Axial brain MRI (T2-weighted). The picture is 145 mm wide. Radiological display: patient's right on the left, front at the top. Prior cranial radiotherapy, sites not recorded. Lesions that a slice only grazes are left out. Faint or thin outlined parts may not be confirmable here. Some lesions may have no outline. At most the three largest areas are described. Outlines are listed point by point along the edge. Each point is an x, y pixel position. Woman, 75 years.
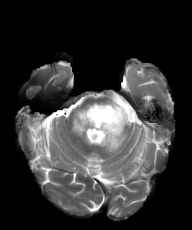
{"edema 1": "46 × 41 mm in the brainstem; outline 109,96 125,106 128,135 117,150 104,153 104,134 91,129 84,136 78,136 73,129 73,111 78,105, leaving out outline 92,105 106,105 113,109 112,127 105,127 97,122 90,122 87,114"}